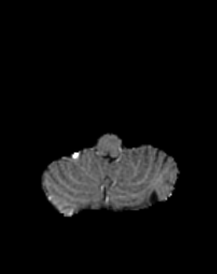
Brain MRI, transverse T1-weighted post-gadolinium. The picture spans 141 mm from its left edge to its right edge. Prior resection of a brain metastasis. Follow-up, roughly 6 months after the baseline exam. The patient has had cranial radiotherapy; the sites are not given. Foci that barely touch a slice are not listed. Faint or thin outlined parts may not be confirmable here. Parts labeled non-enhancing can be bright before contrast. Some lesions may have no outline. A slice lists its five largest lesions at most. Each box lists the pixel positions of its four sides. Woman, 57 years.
{"cavity": "in the left cerebellar hemisphere, 10 × 7 mm; box left=150, top=190, right=160, bottom=204"}